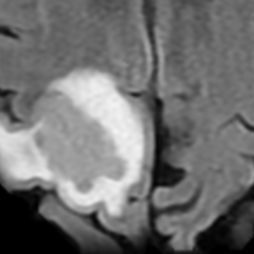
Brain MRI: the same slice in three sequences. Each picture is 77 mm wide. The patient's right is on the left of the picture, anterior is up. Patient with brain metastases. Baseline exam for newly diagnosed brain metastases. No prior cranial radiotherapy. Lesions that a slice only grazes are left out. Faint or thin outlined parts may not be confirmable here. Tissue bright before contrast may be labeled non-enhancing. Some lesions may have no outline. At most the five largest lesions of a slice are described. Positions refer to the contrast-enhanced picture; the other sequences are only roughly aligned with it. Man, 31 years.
FLAIR image.
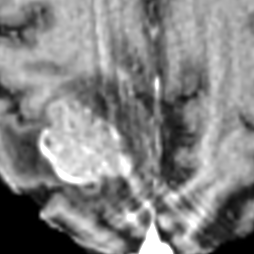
Contrast-enhanced T1-weighted image.
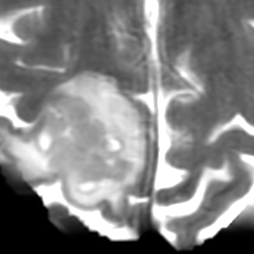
T2-weighted image.
- In the right frontoparietal region there is an enhancing mass, 33 × 24 mm. A small part of it does not enhance. Surrounding edema measures 47 × 46 mm on this slice.